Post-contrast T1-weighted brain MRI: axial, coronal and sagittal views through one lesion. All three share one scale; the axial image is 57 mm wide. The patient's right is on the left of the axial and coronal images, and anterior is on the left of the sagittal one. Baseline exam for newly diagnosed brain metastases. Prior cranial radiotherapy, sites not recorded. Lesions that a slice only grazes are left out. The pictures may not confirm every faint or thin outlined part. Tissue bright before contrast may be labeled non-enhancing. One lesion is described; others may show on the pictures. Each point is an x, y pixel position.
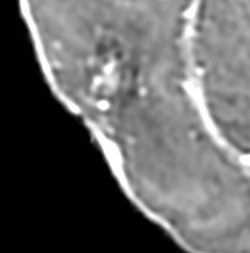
Axial: 7 × 4 mm, (110, 86).
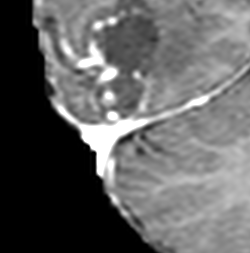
Coronal: 5 × 4 mm, (108, 95).
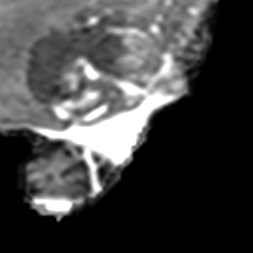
Sagittal: 9 × 4 mm, (88, 97).
{"lesion": "enhancing tissue at the cavity margin in the right temporal lobe", "size": "7 mm in the axial plane and 5 mm in height, 0.05 mL"}